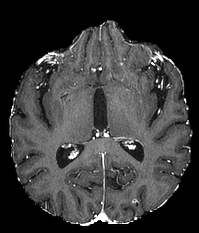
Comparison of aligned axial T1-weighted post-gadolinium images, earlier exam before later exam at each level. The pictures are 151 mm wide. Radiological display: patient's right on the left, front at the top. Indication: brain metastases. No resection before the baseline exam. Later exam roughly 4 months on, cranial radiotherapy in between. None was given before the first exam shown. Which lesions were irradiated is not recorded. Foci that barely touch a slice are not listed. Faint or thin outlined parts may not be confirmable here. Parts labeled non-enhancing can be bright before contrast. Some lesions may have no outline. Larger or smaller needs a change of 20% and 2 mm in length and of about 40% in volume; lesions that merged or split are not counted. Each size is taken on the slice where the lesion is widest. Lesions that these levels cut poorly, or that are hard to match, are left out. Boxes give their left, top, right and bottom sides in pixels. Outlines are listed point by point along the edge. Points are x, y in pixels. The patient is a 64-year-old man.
Level 1, earlier: lesion in the left parieto-occipital region, 8 mm, outline (133, 199) (139, 200) (140, 206) (134, 206) (131, 201); lesion in the left frontal lobe, 4 mm, box left=120, top=62, right=123, bottom=66.
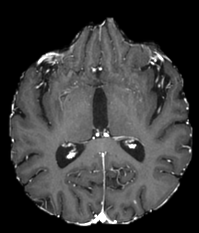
Level 1, later: the lesion in the left parieto-occipital region is smaller: 4 mm, previously 8 mm, box left=134, top=200, right=137, bottom=204; the lesion in the left frontal lobe is no longer outlined (previously 4 mm).
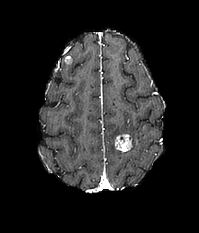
Level 2, earlier: lesion in the left frontoparietal region, 16 mm, outline (120, 134) (129, 134) (133, 138) (133, 147) (130, 151) (122, 153) (115, 148) (115, 137); lesion in the right frontal lobe, 8 mm, outline (67, 54) (73, 57) (73, 63) (70, 65) (63, 63).
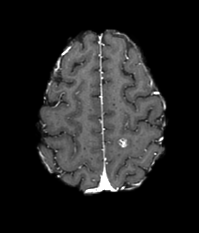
Level 2, later: the lesion in the left frontoparietal region is smaller: 9 mm, previously 16 mm, outline (121, 138) (127, 138) (129, 146) (121, 147) (118, 142); the lesion in the right frontal lobe decreased from 8 to 3 mm (volume 0.19 to 0.009 mL), box left=68, top=58, right=70, bottom=61.
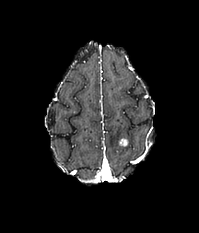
Level 3, earlier: lesion in the right frontal lobe, 3 mm, box left=73, top=111, right=76, bottom=113.
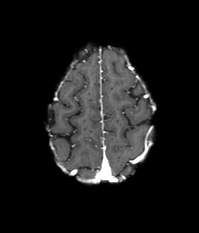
Level 3, later: the lesion in the right frontal lobe is not outlined any more (3 mm before).
Among the lesions described: three smaller and two no longer outlined.